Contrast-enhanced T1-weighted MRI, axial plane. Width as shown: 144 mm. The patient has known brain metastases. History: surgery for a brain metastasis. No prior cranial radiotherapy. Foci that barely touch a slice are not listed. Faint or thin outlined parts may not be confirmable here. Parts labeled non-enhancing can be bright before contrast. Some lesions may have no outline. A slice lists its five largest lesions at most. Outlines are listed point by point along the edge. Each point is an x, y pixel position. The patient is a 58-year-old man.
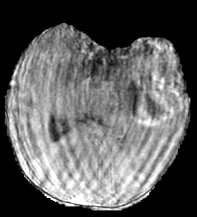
Postoperative cavity in the left temporal lobe, 26 × 20 mm. Position: outline (164, 54) (170, 54) (173, 58) (177, 78) (173, 85) (161, 88) (156, 85) (156, 81) (150, 74) (156, 61). Enhancement along the surgical cavity, 39 × 30 mm, lies in the left cerebral hemisphere. It is partly non-enhancing. In the picture: outline (152, 78) (156, 79) (156, 84) (162, 88) (173, 85) (184, 100) (182, 107) (176, 101) (174, 102) (175, 114) (172, 118) (159, 126) (146, 128) (143, 125) (138, 125) (136, 119) (141, 95) (144, 95) (150, 88).